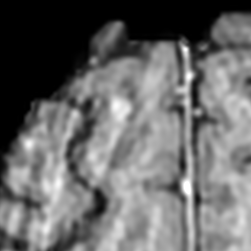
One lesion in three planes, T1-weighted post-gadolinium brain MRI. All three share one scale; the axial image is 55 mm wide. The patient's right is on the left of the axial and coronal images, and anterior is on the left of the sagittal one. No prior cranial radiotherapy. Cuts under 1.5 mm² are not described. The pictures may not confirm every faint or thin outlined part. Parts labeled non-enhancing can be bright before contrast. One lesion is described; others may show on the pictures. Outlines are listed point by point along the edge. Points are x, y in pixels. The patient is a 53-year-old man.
Axial: 7 × 6 mm, outline (116, 92) (134, 100) (134, 113) (123, 121) (108, 119) (108, 97).
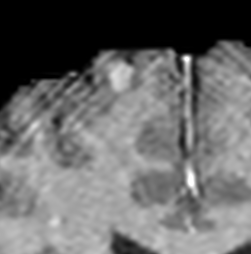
Coronal: 8 × 6 mm, outline (104, 65) (133, 65) (133, 88) (110, 89).
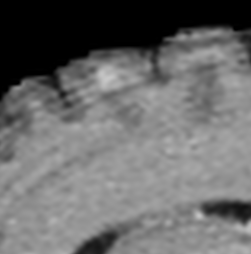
Sagittal: 7 × 6 mm, outline (97, 66) (119, 68) (123, 85) (116, 89) (98, 88) (92, 81).
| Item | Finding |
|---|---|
| Lesion | enhancing lesion in the right frontal lobe |
| Size | 7 × 6 mm axial, 5 mm high, 0.12 mL |